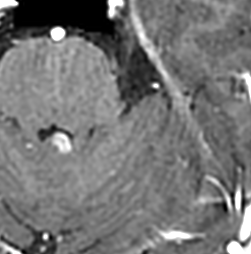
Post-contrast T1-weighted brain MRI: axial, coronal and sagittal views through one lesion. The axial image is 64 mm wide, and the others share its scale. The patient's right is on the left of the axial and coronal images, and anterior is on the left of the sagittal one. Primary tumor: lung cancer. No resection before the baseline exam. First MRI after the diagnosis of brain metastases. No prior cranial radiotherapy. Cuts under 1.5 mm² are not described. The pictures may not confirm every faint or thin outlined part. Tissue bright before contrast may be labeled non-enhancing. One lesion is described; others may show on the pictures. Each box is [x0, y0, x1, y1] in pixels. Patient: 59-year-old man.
Axial: 7 × 5 mm, box [51, 131, 74, 154].
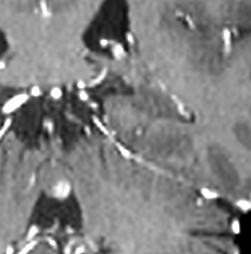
Coronal: 7 × 6 mm, box [51, 178, 73, 203].
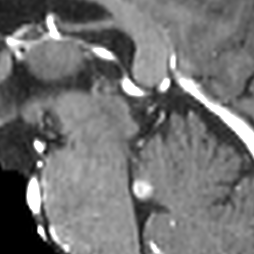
Sagittal: 7 × 5 mm, box [131, 178, 154, 203].
The images show a metastasis near the midline. It measures 7 × 5 mm in the axial plane and 6 mm in total height, with a volume of 0.10 mL.